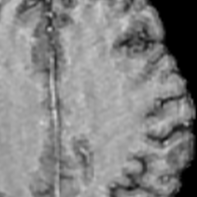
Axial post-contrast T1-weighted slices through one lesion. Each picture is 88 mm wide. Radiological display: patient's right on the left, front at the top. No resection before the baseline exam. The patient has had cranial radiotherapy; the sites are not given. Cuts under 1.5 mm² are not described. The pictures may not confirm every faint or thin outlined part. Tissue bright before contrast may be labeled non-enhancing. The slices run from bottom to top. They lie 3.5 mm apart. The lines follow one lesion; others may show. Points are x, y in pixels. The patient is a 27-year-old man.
Slice 1: the lesion has no outline here.
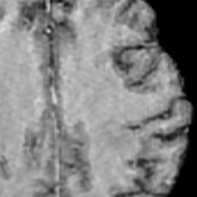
Slice 2: 6 × 6 mm, with a part labeled non-enhancing, (119, 135).
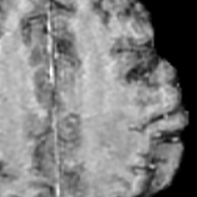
Slice 3: 13 × 11 mm, with a part labeled non-enhancing, (122, 140).
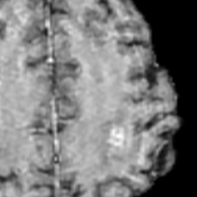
Slice 4: 17 × 17 mm, with a part labeled non-enhancing, (122, 140).
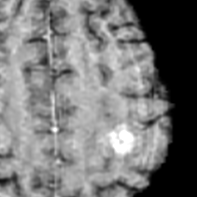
Slice 5: 22 × 15 mm, with a part labeled non-enhancing, (122, 140).
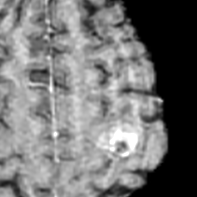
Slice 6: 23 × 16 mm, with a part labeled non-enhancing, (120, 140).
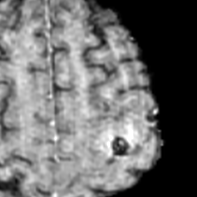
Slice 7: 23 × 17 mm, with a part labeled non-enhancing, (114, 141).
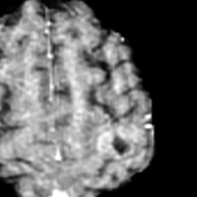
Slice 8: 21 × 13 mm, with a part labeled non-enhancing, (125, 142).
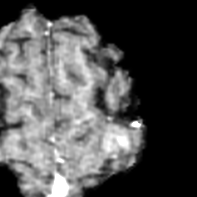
Slice 9: 12 × 8 mm, (123, 141).
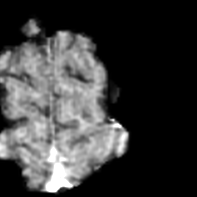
Slice 10: the lesion has no outline here.
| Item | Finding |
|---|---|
| Lesion | metastatic lesion in the left frontoparietal region |
| Size | 23 × 17 mm axial, 27 mm high, 4.0 mL |
| Part labeled non-enhancing | 88% |